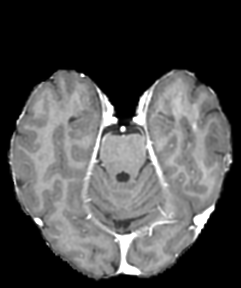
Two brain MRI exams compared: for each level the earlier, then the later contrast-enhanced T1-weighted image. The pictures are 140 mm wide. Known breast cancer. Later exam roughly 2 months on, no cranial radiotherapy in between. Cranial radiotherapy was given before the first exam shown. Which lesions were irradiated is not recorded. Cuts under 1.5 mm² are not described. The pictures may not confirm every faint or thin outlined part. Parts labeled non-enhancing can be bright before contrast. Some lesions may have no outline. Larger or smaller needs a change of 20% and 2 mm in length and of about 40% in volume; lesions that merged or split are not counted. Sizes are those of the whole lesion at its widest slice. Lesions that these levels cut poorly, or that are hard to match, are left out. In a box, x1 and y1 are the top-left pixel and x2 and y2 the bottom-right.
Level 1, earlier: lesion in the left temporal lobe, 6 mm, box x1=191 y1=121 x2=196 y2=131.
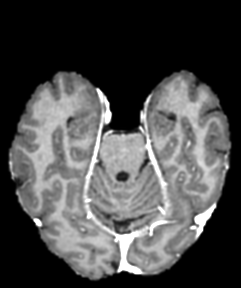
Level 1, later: the lesion in the left temporal lobe has a volume of 0.007 mL, previously 0.07 mL, box x1=194 y1=123 x2=197 y2=127.
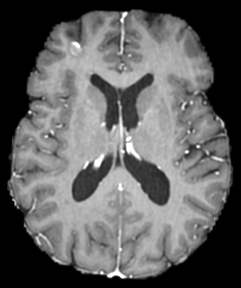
Level 2, earlier: lesion in the right frontal lobe, 9 mm, box x1=69 y1=42 x2=82 y2=55.
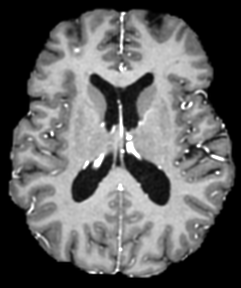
Level 2, later: the lesion in the right frontal lobe decreased from 9 to 5 mm (volume 0.18 to 0.03 mL), box x1=73 y1=48 x2=81 y2=53.
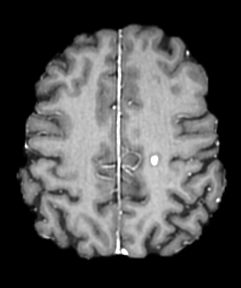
Level 3, earlier: lesion in the left frontoparietal region, 7 mm, box x1=150 y1=155 x2=159 y2=166.
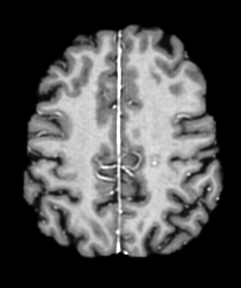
Level 3, later: the lesion in the left frontoparietal region measures 5 mm against 7 mm before (volume 0.25 to 0.04 mL), box x1=154 y1=158 x2=158 y2=166.
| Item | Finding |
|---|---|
| Changes | one smaller |